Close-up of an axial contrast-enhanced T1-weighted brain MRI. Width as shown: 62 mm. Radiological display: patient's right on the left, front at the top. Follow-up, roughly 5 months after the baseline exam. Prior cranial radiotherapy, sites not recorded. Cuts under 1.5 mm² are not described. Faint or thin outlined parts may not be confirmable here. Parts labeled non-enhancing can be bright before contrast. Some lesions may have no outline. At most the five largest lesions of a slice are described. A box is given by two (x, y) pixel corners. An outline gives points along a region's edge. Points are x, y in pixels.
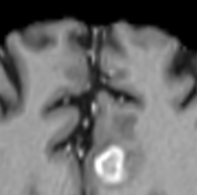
{"lesion 1": "lesion in the left frontal lobe, 12 × 10 mm, with a part labeled non-enhancing; outline (113, 144) (124, 150) (124, 178) (118, 184) (103, 180) (93, 163)", "lesion 2": "poorly enhancing lesion in the paramedian frontal region, 2 mm; box (108, 70)-(114, 75)"}